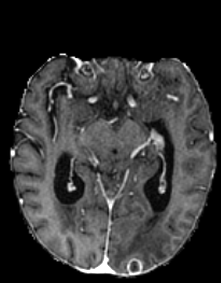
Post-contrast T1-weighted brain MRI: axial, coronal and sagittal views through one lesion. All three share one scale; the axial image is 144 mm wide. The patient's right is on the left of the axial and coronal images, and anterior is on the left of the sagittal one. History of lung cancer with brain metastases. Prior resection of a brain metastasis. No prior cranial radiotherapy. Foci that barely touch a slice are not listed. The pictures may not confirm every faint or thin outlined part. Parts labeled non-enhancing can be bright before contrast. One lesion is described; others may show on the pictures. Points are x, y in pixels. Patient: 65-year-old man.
Axial: 12 × 12 mm, (134, 266).
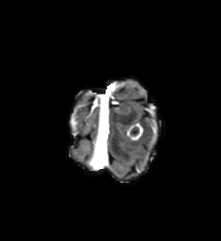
Coronal: 13 × 12 mm, (134, 132).
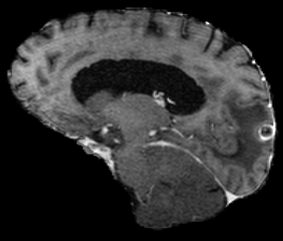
Sagittal: 14 × 12 mm, (267, 131).
There is an enhancing metastasis in the left parieto-occipital region. Overall size: 12 × 12 mm axially, 12 mm craniocaudally; volume 0.83 mL. The non-enhancing core makes up 19% of its volume.